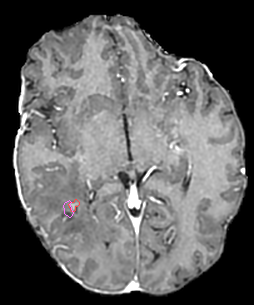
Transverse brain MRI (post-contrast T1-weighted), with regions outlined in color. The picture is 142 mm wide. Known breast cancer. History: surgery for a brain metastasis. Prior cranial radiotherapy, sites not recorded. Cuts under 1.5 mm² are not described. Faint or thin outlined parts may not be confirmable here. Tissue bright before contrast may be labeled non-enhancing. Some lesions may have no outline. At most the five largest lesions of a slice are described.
Red: tumor; magenta: surgical cavity.
Postoperative cavity in the right temporal lobe, 9 × 5 mm. Enhancing tissue at the cavity margin, 7 × 5 mm, lies in the right cerebral hemisphere.